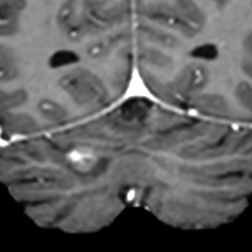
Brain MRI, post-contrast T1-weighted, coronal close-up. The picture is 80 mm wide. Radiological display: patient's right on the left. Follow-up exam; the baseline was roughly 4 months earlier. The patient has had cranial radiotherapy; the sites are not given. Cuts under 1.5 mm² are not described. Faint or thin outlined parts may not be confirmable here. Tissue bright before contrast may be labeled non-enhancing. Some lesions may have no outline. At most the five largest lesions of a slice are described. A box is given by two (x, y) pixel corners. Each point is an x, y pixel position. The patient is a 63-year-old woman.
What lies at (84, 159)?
In the right cerebellar hemisphere there is an enhancing lesion, 11 × 8 mm.
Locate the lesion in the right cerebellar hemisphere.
Box (65, 146)-(99, 173).